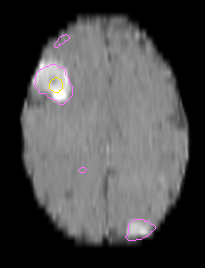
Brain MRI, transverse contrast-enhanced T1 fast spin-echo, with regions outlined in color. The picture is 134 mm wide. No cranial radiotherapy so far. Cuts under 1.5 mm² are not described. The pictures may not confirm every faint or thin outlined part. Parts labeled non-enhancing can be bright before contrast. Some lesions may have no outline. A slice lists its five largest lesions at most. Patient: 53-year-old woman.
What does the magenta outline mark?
An enhancing metastasis in the right frontal lobe measures 27 × 22 mm. Its center does not enhance. A poorly enhancing lesion in the right frontal lobe measures 11 × 5 mm. In the right frontoparietal region there is a lesion, 5 mm. It barely stands out from the surrounding brain here. An enhancing lesion in the left parieto-occipital region measures 20 × 14 mm.
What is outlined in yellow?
The non-enhancing core, 9 × 9 mm.